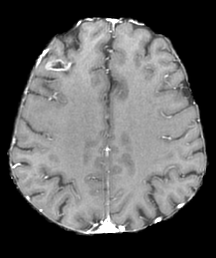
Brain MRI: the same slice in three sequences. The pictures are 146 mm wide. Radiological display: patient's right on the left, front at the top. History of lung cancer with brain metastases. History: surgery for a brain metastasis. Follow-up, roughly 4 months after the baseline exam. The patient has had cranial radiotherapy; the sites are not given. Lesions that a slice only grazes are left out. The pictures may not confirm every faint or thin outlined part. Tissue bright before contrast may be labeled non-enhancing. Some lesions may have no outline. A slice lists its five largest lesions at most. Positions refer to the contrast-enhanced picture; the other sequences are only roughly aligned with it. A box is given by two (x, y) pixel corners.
T1-weighted post-gadolinium image.
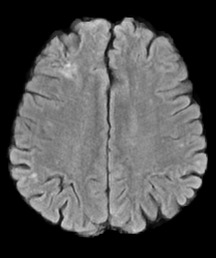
T2 FLAIR image.
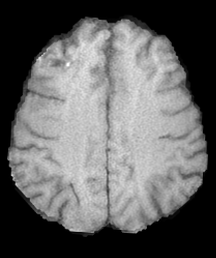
Unenhanced T1-weighted image.
A resection cavity of 10 × 5 mm lies in the right frontal lobe. Position: box (51, 61)-(66, 68). Enhancing tissue at the cavity margin in the right frontal lobe measures 19 mm long and up to 5 mm thick. T2/FLAIR-bright signal of 15 × 9 mm, in keeping with edema, is outlined beside it. Location in the picture: box (44, 57)-(71, 71). A faint lesion in the left frontoparietal region measures 3 mm. Location in the picture: box (189, 126)-(193, 127).